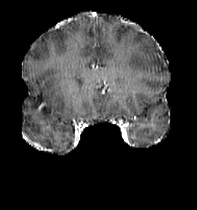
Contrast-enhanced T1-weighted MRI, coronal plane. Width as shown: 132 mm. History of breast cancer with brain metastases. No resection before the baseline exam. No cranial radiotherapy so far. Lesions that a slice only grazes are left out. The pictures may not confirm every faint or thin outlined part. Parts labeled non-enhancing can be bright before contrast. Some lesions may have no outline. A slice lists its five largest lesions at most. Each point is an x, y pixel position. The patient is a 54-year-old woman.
{"lesion 1": "thin, surface-based enhancing metastasis over the right frontal region, 5 mm, faint; (36, 39)", "lesion 2": "sheet-like enhancing lesion over the right frontal region, 13 mm long and up to 4 mm thick; (62, 23)", "lesion 3": "thin, surface-based enhancing metastasis over the left frontal region, 46 mm from end to end in four parts; largest parts at (124, 21) and (145, 32) and (157, 45)"}